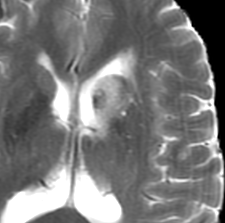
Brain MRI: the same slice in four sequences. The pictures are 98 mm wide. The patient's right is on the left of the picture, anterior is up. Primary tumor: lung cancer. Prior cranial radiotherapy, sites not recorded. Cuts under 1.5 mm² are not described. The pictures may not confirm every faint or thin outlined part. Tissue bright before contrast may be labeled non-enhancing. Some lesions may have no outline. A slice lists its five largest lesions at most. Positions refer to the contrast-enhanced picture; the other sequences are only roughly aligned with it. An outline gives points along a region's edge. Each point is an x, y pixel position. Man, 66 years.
T2-weighted image.
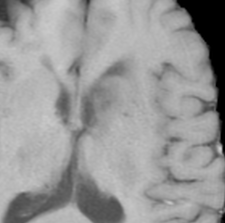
Unenhanced T1-weighted image.
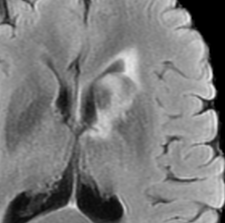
T2 FLAIR image.
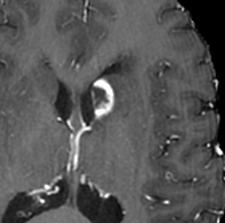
Post-contrast T1-weighted image.
In the left deep gray matter there is an enhancing lesion, 18 × 11 mm. It enhances as a rim around a non-enhancing center. Bright T2/FLAIR signal (edema or treatment change) of 44 × 18 mm surrounds it. Position: outline 101,78 113,86 114,108 105,117 95,119 91,93 94,81.